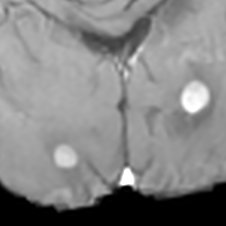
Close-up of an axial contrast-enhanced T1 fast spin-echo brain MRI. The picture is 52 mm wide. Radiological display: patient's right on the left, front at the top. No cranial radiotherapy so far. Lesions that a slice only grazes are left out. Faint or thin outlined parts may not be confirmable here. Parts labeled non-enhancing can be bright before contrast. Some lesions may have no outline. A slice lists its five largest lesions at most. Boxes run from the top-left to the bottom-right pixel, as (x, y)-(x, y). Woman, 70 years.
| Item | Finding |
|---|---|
| Lesion 1 | enhancing metastasis in the right occipital lobe, 7 × 7 mm; box (51, 139)-(81, 167) |
| Lesion 2 | enhancing lesion near the tentorium on the left, 9 × 8 mm; box (176, 75)-(210, 112) |